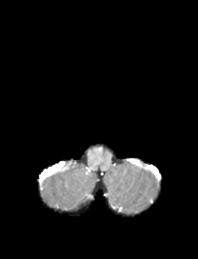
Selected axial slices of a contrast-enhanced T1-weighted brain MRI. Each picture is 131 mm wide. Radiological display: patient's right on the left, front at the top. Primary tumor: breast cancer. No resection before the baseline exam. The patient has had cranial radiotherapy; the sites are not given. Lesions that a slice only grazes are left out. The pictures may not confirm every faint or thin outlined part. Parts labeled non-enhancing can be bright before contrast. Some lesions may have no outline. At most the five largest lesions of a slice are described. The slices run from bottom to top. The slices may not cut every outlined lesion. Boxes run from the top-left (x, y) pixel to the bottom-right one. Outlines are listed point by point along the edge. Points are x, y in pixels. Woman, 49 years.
Slice 1: Enhancing nodule in the right medial cerebellum, 2 mm, box (85, 172) to (88, 175).
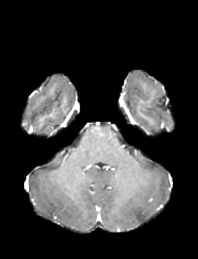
Slice 2: Lesion in the brainstem, 4 mm, box (98, 132) to (103, 136); metastasis in the left cerebellar hemisphere, 5 mm, box (148, 197) to (154, 203).
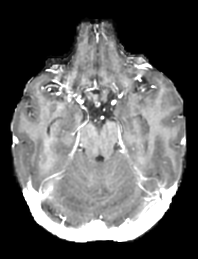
Slice 3: No metastasis is outlined at this level.
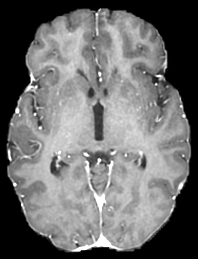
Slice 4: Lesion in the right frontal lobe, 2 mm, box (68, 33) to (71, 36).
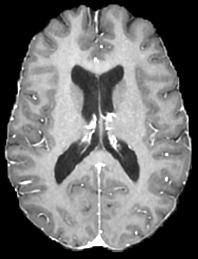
Slice 5: Lesion in the left frontal lobe, 3 mm, box (140, 55) to (145, 58).
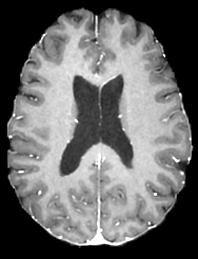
Slice 6: No metastasis is outlined at this level.
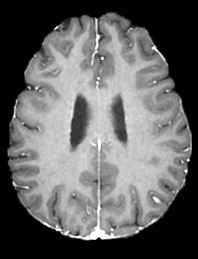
Slice 7: Lesion in the right frontal lobe, 2 mm, box (59, 62) to (61, 65).
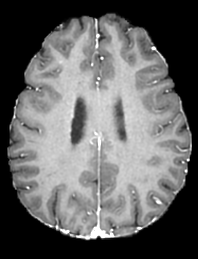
Slice 8: Lesion in the right frontal lobe, 4 mm, box (58, 60) to (64, 64); faint lesion in the right cerebral hemisphere, 4 mm, box (71, 113) to (74, 118).
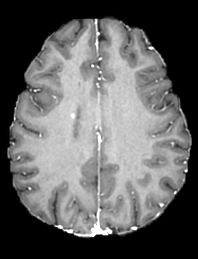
Slice 9: Enhancing lesion in the right cerebral hemisphere, 4 mm, box (70, 113) to (75, 119).
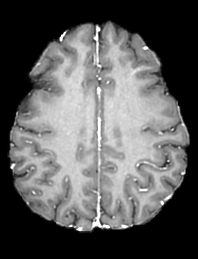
Slice 10: Poorly enhancing lesion in the right frontoparietal region, 3 mm, box (66, 132) to (70, 135).
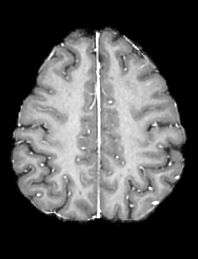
Slice 11: Poorly enhancing lesion in the left frontal lobe, 3 mm, box (146, 83) to (150, 86).
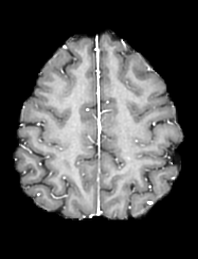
Slice 12: Faint lesion in the left frontoparietal region, 3 mm, box (127, 156) to (129, 160).
Outlined metastases on these slices: ten. The largest by volume, 5 mm, is in the left cerebellar hemisphere.